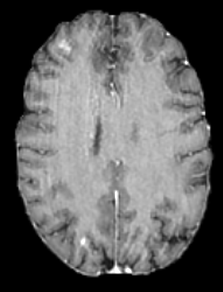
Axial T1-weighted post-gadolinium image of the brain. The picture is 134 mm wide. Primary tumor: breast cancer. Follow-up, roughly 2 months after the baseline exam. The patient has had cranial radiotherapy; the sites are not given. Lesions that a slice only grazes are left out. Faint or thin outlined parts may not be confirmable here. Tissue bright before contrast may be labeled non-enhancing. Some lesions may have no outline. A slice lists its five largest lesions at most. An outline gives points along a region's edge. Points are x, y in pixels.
- Two metastases lie at this level.
- An enhancing lesion, 10 × 8 mm, lies in the right frontal lobe. Position: outline (63, 39) (72, 47) (68, 54) (58, 46) (58, 42).
- An enhancing metastasis, 6 × 5 mm, lies in the right parieto-occipital region. In the picture: outline (81, 237) (86, 237) (86, 242) (88, 245) (86, 247) (82, 247) (80, 244).